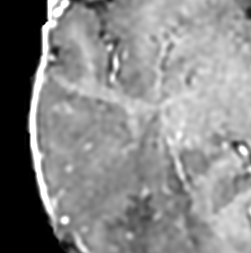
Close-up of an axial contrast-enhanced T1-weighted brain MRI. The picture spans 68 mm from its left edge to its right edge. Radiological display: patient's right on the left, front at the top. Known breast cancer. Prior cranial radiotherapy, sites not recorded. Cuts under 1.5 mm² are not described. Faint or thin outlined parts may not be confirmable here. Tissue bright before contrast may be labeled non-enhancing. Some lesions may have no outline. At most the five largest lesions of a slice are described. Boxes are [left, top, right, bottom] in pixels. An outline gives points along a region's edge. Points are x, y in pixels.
Findings: Postoperative cavity in the right temporal lobe, 19 × 11 mm. Position: outline 130,187 137,187 152,201 152,214 157,223 152,252 138,252 132,245 126,244 120,231 123,226 120,208 125,203 121,196. In the right temporal lobe there is enhancing tissue at the cavity margin, 2 mm. It is faint on this slice. In the picture: box [120, 198, 126, 205]. In the right temporal lobe there is enhancing tissue at the cavity margin, 2 mm. In the picture: box [141, 188, 149, 195]. Enhancement along the surgical cavity in the right cerebral hemisphere measures 2 mm. It is faint on this slice. Location in the picture: box [154, 213, 162, 221].
Impression: Enhancing tissue at the cavity margin in the right cerebral hemisphere.